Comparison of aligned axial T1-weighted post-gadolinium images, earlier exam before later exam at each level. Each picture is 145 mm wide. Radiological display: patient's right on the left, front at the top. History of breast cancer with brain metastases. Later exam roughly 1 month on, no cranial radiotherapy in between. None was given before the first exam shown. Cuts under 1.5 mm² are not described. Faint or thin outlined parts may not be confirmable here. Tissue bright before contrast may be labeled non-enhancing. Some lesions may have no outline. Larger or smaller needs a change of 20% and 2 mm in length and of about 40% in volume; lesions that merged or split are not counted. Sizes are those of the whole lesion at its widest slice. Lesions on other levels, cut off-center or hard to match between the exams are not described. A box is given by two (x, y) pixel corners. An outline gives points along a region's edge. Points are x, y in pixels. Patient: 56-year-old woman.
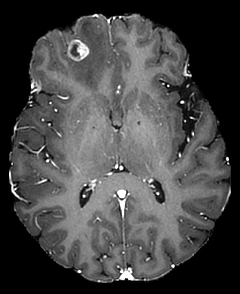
Level 1, earlier: lesion in the right frontal lobe, 16 mm, box (67, 38)-(90, 62).
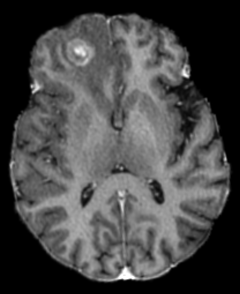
Level 1, later: the lesion in the right frontal lobe increased from 16 to 20 mm (volume 1.5 to 2.9 mL), box (67, 37)-(97, 67).
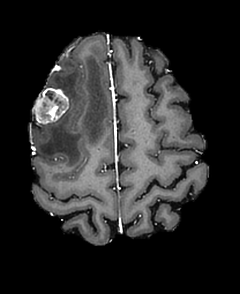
Level 2, earlier: lesion in the right frontal lobe, 25 mm, box (33, 88)-(70, 125).
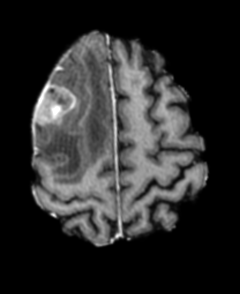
Level 2, later: the lesion in the right frontal lobe has grown from 25 to 51 mm (volume 4.2 to 8.4 mL), outline (54, 71) (55, 76) (52, 82) (57, 85) (63, 85) (71, 90) (77, 96) (77, 105) (66, 115) (61, 124) (40, 125) (38, 122) (36, 146) (32, 135) (33, 112) (48, 77).
Outlined metastases on the whole exam: two earlier, two now. Their volume is 11 mL, previously 5.7 mL. Among the lesions described: two larger.